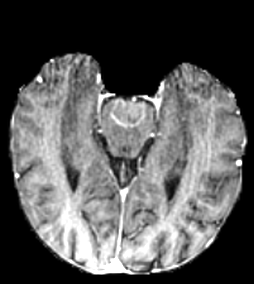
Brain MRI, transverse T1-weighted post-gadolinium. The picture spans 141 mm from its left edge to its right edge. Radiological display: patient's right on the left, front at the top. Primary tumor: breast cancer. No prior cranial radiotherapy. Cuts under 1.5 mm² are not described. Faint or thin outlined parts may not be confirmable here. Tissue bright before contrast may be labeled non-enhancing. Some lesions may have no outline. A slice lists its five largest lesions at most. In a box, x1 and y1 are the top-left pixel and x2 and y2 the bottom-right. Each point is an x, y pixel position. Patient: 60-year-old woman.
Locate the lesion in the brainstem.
Box x1=110 y1=98 x2=144 y2=128.
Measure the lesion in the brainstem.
About 19 × 16 mm.
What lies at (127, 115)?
There is a ring-enhancing metastasis in the brainstem, measuring 19 × 16 mm. It is ring-enhancing.